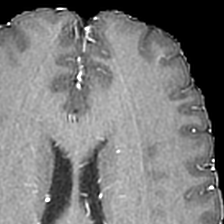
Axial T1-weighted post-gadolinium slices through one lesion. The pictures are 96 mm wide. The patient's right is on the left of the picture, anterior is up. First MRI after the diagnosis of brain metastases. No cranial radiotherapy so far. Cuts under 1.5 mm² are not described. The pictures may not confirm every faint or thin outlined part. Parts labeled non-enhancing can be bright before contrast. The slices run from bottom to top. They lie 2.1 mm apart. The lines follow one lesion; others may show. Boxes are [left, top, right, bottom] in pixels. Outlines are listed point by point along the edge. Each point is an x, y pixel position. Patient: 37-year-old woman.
Slice 1: the lesion has no outline here.
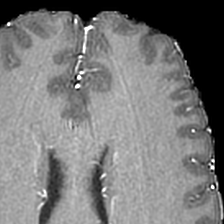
Slice 2: 4 mm, faint, box [147, 111, 155, 116].
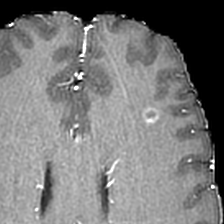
Slice 3: 9 × 8 mm, with a non-enhancing core, outline 148,106 155,106 161,113 161,118 154,125 146,125 142,122 142,111.
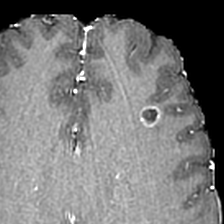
Slice 4: 11 × 10 mm, with a non-enhancing core, outline 148,103 155,103 161,109 161,120 153,128 145,128 139,122 139,110.
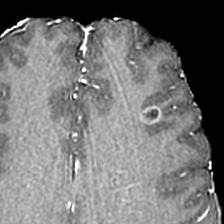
Slice 5: 10 × 8 mm, with a non-enhancing core, outline 152,105 161,109 161,120 154,125 146,125 139,120 139,112.
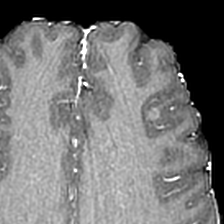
Slice 6: 7 × 6 mm, outline 151,108 158,108 159,109 161,113 159,119 157,120 146,119 147,117 146,112.
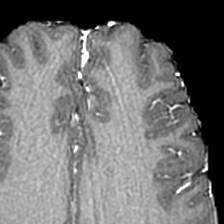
Slice 7: the lesion has no outline here.
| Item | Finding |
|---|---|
| Lesion | enhancing lesion in the left frontal lobe |
| Size | 11 × 10 mm axial, 10 mm high, 0.45 mL |
| Non-enhancing core | 22% |